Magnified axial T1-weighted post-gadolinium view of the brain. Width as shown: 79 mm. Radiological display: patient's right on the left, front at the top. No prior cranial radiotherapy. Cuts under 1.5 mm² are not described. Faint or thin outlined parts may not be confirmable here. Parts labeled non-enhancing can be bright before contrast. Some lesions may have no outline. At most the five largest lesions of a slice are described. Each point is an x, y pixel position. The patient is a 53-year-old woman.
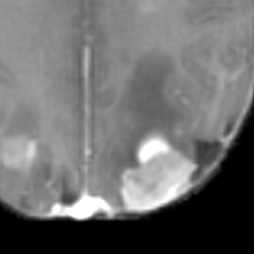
Findings: A metastasis, 12 × 11 mm, lies in the right parieto-occipital region. In the picture: (17, 153). A metastasis in the left parieto-occipital region measures 27 × 23 mm. Position: (162, 172). In the left frontoparietal region there is a lesion, 8 × 6 mm in the part shown. It is faint on this slice. Location in the picture: (149, 7).
Impression: Multiple brain metastases.